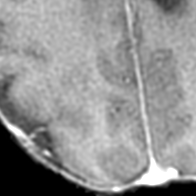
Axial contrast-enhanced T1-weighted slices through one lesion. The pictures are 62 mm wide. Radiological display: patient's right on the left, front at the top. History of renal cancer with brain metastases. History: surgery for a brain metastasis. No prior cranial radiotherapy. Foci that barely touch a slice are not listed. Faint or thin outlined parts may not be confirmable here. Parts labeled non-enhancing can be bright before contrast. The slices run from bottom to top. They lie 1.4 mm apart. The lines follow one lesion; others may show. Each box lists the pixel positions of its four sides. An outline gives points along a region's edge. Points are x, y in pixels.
Slice 1: the lesion has no outline here.
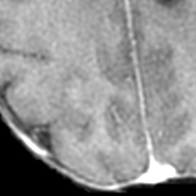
Slice 2: 2 mm, faint, box left=72, top=87, right=78, bottom=92.
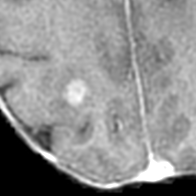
Slice 3: 9 × 8 mm, outline (73, 78) (87, 85) (87, 96) (80, 105) (73, 105) (63, 97) (63, 88).
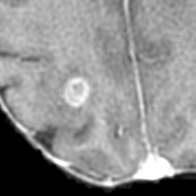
Slice 4: 10 × 9 mm, outline (73, 76) (82, 76) (92, 89) (82, 107) (70, 107) (61, 96) (63, 84).
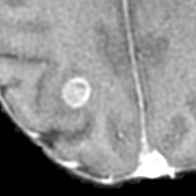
Slice 5: 11 × 10 mm, outline (73, 76) (84, 76) (92, 88) (90, 99) (82, 107) (70, 107) (63, 102) (63, 86).
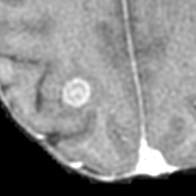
Slice 6: 10 × 10 mm, outline (75, 76) (82, 76) (92, 88) (89, 103) (82, 107) (70, 107) (63, 102) (63, 88).
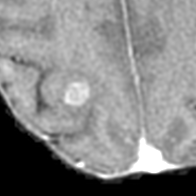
Slice 7: 10 × 8 mm, outline (75, 80) (87, 83) (92, 89) (87, 102) (80, 107) (63, 102) (68, 85).
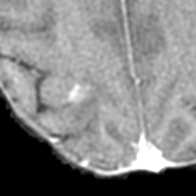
Slice 8: 8 × 7 mm, outline (74, 83) (83, 83) (89, 88) (87, 98) (82, 103) (67, 101) (67, 93).
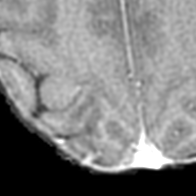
Slice 9: the lesion has no outline here.
The images show an enhancing metastasis in the right frontoparietal region. Overall size: 11 × 10 mm axially, 10 mm craniocaudally; volume 0.50 mL.